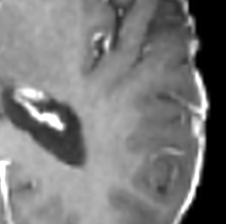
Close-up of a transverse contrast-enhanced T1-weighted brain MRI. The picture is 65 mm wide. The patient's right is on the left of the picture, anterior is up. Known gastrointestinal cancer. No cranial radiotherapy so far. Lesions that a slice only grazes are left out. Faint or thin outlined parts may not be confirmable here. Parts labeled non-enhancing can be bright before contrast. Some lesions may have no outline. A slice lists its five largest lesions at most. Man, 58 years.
{"lesion 1": "enhancing tissue at the cavity margin in the left temporal lobe, 2 mm"}